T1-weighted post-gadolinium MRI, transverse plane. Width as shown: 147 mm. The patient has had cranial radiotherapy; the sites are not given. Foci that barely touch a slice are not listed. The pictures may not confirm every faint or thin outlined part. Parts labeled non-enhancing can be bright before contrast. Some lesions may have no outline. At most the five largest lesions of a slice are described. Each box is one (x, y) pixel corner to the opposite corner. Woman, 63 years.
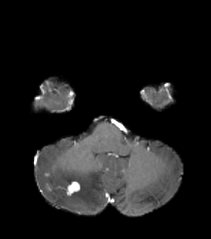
Two metastases lie at this level. There is a metastasis in the right cerebellar hemisphere, measuring 4 mm. Position: box (44, 174) to (50, 177). An enhancing metastasis in the right cerebellar hemisphere measures 12 × 8 mm. Position: box (65, 182) to (80, 196).